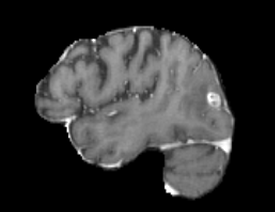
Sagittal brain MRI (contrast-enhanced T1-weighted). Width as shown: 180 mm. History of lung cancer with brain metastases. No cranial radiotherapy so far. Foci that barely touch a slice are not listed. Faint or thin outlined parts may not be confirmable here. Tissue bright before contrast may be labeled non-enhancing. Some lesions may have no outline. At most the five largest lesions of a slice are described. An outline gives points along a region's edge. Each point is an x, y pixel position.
There is a metastatic lesion in the right parieto-occipital region, measuring 14 × 11 mm. It is partly non-enhancing. Location in the picture: outline 207,90 215,90 216,92 218,92 221,96 221,107 212,110 213,108 208,106 206,101.